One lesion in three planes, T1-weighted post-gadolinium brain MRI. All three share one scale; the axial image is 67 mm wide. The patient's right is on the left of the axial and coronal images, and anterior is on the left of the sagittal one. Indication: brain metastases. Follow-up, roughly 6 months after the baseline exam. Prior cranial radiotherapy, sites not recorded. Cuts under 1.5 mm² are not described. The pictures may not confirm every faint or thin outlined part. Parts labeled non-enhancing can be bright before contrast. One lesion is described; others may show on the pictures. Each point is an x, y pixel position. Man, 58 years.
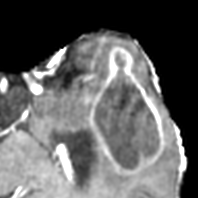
Axial: 45 × 26 mm, (127, 124).
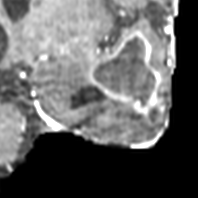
Coronal: 33 × 26 mm, (127, 74).
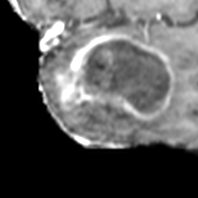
Sagittal: 43 × 30 mm, (111, 67).
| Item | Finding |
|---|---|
| Lesion | enhancing tissue at the cavity margin in the left temporal lobe |
| Size | 45 mm in the axial plane and 32 mm in height, 12 mL |
| Non-enhancing core | 47% |